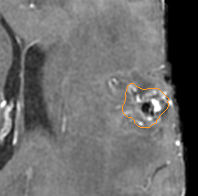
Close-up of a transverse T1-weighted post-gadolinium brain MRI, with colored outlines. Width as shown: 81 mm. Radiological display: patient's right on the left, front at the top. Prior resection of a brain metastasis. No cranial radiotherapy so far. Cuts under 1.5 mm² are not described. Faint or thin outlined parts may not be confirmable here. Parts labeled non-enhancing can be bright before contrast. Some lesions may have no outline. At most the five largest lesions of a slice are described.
Orange: surgical cavity.
- There is a surgical cavity in the left frontal lobe, 19 × 19 mm on this slice.